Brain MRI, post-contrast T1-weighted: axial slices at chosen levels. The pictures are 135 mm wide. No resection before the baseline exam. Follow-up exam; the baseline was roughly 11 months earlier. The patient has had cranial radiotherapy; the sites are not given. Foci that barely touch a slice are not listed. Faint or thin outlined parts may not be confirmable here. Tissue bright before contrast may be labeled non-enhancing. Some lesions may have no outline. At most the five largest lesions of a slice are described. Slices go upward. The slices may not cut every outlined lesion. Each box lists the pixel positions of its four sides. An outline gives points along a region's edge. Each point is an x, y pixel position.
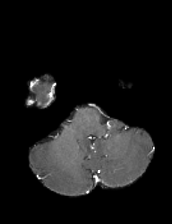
Slice 1: No metastasis recorded here.
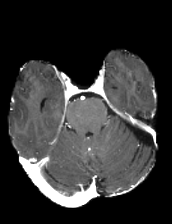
Slice 2: Plaque-like enhancing deposit over the left temporal region, 11 mm from end to end in two parts.
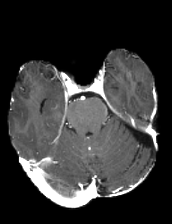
Slice 3: No lesion marked on this slice.
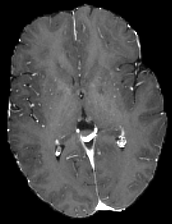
Slice 4: No metastasis recorded here.
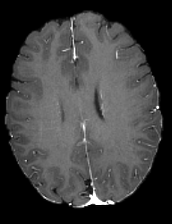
Slice 5: No lesion marked on this slice.
{"metastases on these slices": 1, "largest by volume": "11 × 6 mm over the left temporal region"}